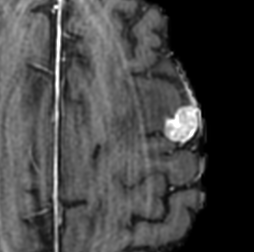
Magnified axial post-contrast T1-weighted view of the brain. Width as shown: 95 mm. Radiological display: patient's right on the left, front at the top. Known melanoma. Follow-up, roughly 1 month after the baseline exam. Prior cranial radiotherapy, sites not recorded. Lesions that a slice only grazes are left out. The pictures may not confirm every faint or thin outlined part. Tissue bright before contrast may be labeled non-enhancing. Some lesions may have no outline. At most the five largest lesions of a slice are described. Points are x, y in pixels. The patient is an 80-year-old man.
Findings: There is a thin, surface-based enhancing metastasis over the left frontal region, measuring 44 mm from end to end in two parts. Location in the picture: parts at (181, 126) and (201, 161).
Impression: Sheet-like enhancing lesion over the left frontal region.